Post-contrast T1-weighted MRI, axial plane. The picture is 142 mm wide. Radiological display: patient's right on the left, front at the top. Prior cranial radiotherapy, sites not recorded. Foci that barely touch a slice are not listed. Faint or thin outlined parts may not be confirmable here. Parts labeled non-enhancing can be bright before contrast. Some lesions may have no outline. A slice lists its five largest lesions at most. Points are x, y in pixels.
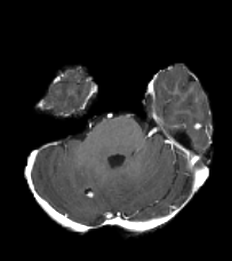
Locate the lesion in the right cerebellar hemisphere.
(90, 194).
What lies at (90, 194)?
An enhancing lesion, 7 × 5 mm, lies in the right cerebellar hemisphere.
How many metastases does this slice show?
Two: 7 × 5 mm in the right cerebellar hemisphere and 6 × 5 mm in the left temporal lobe.